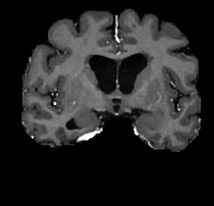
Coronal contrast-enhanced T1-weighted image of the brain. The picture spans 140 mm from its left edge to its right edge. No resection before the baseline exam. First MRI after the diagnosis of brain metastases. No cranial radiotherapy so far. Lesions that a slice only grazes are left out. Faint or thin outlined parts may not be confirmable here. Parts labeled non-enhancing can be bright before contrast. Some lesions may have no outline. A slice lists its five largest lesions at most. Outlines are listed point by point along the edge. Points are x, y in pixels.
A thin, surface-based enhancing metastasis over the right temporal region measures 18 mm long and up to 4 mm thick. In the picture: outline 100,130 102,130 99,134 96,134 93,138 91,138 89,140 83,140 82,141 80,140 78,143 76,141 85,134.